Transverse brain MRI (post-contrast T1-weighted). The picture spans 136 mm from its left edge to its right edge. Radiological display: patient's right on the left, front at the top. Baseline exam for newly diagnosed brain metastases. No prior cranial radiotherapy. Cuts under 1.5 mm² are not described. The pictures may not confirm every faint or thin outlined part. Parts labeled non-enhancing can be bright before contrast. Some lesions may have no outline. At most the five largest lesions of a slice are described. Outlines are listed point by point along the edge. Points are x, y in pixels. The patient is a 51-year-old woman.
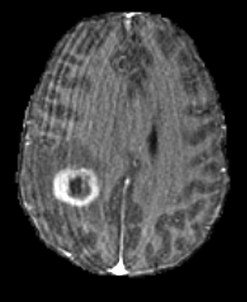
In the right frontoparietal region there is a lesion, 28 × 23 mm. It has a part labeled non-enhancing. Position: outline (68, 166) (93, 169) (102, 184) (99, 195) (86, 207) (70, 207) (56, 199) (52, 191) (54, 176).